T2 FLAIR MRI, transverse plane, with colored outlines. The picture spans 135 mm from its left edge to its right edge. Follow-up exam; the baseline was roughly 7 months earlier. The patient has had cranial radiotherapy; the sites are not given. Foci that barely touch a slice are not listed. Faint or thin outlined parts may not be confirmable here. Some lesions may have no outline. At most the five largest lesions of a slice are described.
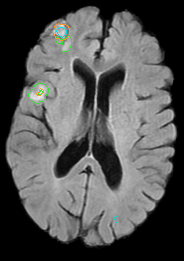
Orange: tumor; cyan: non-enhancing core; green: FLAIR-bright signal (edema or treatment change).
{"lesions on this slice": 3, "lesion 1": "metastasis in the right fronto-insular region, 5 × 4 mm, edema 15 × 13 mm", "lesion 2": "metastasis in the right frontal lobe, 12 × 12 mm, edema 13 × 11 mm beside it", "lesion 3": "metastasis in the left parieto-occipital region, 4 mm, no edema outlined"}